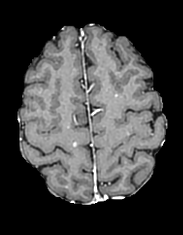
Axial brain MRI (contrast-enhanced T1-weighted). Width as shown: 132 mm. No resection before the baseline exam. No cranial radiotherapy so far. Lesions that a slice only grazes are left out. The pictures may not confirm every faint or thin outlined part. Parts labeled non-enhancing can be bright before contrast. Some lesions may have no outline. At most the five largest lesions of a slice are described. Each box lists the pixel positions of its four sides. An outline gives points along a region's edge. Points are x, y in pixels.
Four lesions are outlined on this slice. In the right frontal lobe there is a faint lesion, 2 mm. In the picture: box left=67, top=126, right=70, bottom=128. An enhancing metastasis, 5 × 4 mm, lies in the right frontoparietal region. In the picture: outline (75, 141) (78, 143) (78, 146) (76, 148) (73, 148) (73, 142) (74, 142). An enhancing nodule in the left frontal lobe measures 3 mm. In the picture: box left=115, top=94, right=118, bottom=97. In the left frontoparietal region there is a lesion, 3 mm. It barely stands out from the surrounding brain here. Location in the picture: box left=126, top=132, right=130, bottom=136.